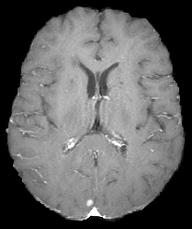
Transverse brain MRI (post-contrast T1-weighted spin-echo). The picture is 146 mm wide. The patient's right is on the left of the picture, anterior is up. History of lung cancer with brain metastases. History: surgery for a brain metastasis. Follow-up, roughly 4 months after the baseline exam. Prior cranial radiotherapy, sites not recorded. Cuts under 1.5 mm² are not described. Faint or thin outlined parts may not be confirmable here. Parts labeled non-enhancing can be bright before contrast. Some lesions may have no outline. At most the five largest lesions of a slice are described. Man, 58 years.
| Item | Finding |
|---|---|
| Lesion 1 | enhancing metastasis in the paramedian occipital region, 6 × 5 mm |